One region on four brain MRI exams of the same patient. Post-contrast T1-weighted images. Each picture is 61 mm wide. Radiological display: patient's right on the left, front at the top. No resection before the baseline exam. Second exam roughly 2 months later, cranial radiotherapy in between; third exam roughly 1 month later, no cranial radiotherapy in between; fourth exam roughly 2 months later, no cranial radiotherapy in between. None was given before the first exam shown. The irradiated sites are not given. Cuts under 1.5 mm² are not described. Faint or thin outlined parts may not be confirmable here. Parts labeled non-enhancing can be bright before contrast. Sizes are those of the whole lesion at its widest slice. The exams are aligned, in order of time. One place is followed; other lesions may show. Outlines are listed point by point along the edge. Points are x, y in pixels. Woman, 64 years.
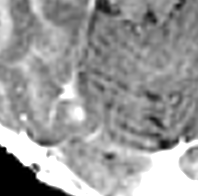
First exam: 9 × 8 mm, 0.26 mL, outline 68,104 81,104 86,107 86,119 81,124 65,123 67,116 65,107.
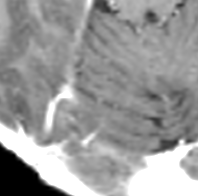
Second exam: 5 × 5 mm, 0.02 mL, faint, outline 66,113 69,113 72,117 75,117 76,115 80,113 81,114 81,119 79,120 76,124 72,125 70,124 69,121 66,118 65,115.
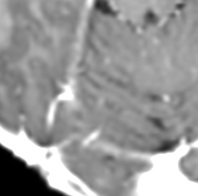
Third exam: surgical cavity.
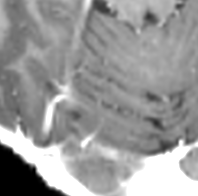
Fourth exam: surgical cavity.
- Target: a metastasis near the tentorium on the right.
- On the second exam, it has shrunk from 9 to 5 mm.
- On the third exam, it has no outline now; it measured 5 mm.
- On the fourth exam, it still has no outline.